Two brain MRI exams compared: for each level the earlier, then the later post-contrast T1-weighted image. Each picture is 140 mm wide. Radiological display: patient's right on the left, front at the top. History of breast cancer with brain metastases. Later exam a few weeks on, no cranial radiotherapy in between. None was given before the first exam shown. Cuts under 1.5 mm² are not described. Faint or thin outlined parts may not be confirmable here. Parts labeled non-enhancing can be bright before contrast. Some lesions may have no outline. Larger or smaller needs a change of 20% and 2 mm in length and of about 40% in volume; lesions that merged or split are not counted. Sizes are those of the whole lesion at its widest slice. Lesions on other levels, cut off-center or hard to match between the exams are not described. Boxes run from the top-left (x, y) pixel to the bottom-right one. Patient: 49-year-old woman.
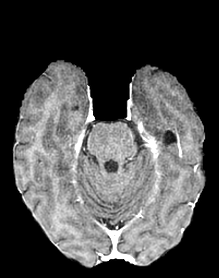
Level 1, earlier: no lesion outlined.
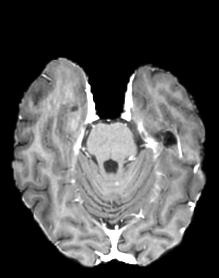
Level 1, later: the lesion in the cerebellum near the midline was not there before and measures 4 mm, box (114, 181) to (120, 186).
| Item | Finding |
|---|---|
| Changes | one new |